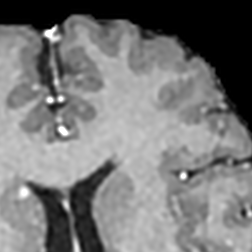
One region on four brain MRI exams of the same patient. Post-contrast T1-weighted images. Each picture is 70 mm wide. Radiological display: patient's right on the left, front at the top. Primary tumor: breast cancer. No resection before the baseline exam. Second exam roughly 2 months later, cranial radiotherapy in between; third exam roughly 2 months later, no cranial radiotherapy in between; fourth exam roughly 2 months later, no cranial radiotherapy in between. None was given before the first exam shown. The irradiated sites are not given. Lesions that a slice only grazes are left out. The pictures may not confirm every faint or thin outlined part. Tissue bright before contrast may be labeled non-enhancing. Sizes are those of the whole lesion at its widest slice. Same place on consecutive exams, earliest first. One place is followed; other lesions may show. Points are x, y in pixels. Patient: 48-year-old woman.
First exam: no lesion outlined at this place.
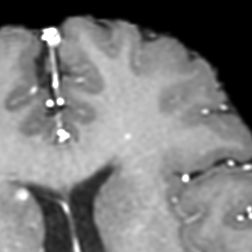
Second exam: 3 mm, 0.009 mL, faint, (128, 136).
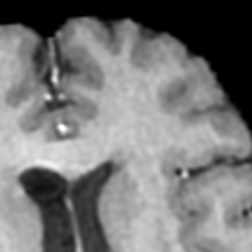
Third exam: no lesion outlined at this place.
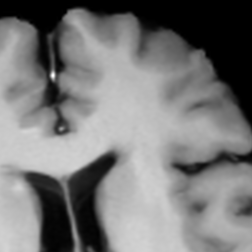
Fourth exam: no lesion outlined at this place.
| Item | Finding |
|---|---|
| Lesion | lesion in the left frontal lobe |
| Second exam | is new, measuring 3 mm |
| Third exam | is no longer outlined (previously 3 mm) |
| Fourth exam | still has no outline |